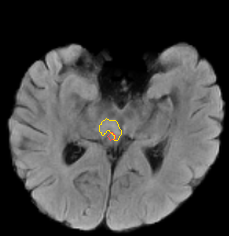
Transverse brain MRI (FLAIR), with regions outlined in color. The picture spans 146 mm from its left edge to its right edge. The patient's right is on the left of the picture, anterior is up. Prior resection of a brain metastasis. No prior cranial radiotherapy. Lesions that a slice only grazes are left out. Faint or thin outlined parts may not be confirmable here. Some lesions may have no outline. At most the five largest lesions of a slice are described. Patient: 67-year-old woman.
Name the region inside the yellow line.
Edema, covering 1.0 cm² of this slice.
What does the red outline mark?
In the posterior fossa, near the midline there is a lesion, 5 mm.